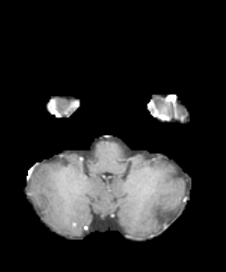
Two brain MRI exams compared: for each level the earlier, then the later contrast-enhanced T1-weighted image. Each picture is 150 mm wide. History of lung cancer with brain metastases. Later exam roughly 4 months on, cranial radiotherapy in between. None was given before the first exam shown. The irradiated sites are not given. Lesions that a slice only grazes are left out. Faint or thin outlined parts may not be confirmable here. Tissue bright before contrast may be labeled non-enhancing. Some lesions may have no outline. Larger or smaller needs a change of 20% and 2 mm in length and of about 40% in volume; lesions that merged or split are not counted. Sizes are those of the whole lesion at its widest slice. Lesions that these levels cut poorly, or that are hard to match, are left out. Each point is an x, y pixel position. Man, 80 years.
Level 1, earlier: lesion in the right cerebellar hemisphere, 5 mm, (74, 224).
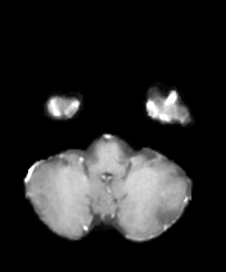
Level 1, later: the lesion in the left cerebellar hemisphere is new, measuring 4 mm, (162, 192); the lesion in the right cerebellar hemisphere has no outline now; it measured 5 mm.
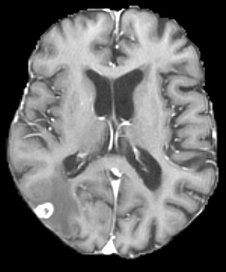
Level 2, earlier: lesion in the right parieto-occipital region, 14 mm.
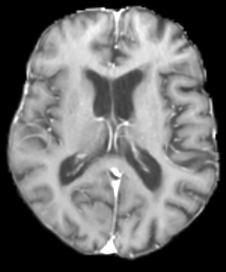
Level 2, later: the lesion in the right parieto-occipital region is not outlined any more (14 mm before).
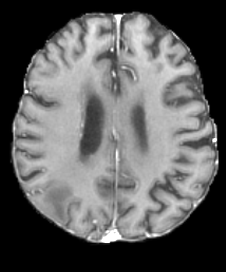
Level 3, earlier: lesion in the right parieto-occipital region, 4 mm, (95, 220).
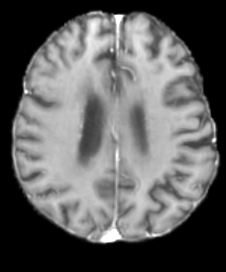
Level 3, later: the lesion in the right parieto-occipital region has no outline now; it measured 4 mm.
Among the lesions described: one new and three no longer outlined.